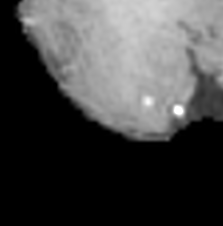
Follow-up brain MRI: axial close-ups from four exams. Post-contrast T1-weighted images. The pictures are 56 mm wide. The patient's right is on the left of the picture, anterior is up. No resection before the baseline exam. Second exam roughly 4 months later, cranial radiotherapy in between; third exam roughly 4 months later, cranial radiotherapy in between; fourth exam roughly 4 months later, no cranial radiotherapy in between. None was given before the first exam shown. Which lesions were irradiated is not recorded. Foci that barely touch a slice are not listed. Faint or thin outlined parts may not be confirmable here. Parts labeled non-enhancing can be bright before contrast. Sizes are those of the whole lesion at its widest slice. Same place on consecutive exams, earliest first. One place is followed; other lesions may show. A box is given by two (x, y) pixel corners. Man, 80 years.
First exam: 5 mm, 0.02 mL, box (141, 94)-(155, 108).
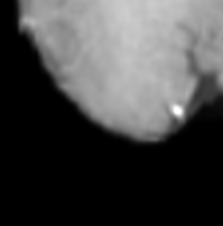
Second exam: no lesion outlined at this place.
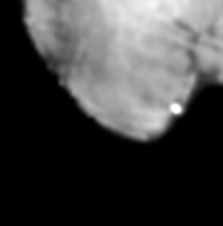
Third exam: no lesion outlined at this place.
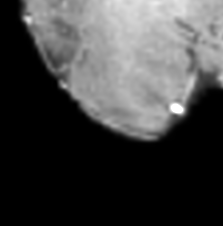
Fourth exam: no lesion outlined at this place.
The images follow a lesion in the right cerebellar hemisphere. On the second exam, it is no longer outlined (previously 5 mm). On the third exam, it still has no outline. On the fourth exam, it still has no outline.